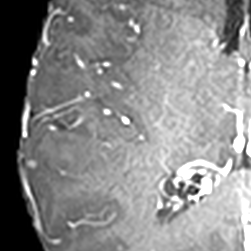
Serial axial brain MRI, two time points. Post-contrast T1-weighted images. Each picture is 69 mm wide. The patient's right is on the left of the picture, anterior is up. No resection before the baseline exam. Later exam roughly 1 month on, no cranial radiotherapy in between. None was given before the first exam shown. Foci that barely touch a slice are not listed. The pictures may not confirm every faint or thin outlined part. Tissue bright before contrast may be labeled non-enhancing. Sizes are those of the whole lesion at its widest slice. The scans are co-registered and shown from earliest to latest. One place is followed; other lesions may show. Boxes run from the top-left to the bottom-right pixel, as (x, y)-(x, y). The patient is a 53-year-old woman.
First exam: 4 mm, 0.02 mL, box (27, 159)-(37, 168).
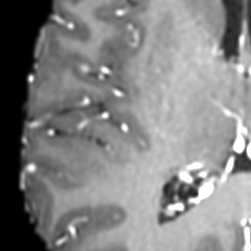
Second exam: 4 mm, 0.02 mL, box (26, 164)-(37, 173).
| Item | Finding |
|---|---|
| Lesion | lesion in the right temporoparietal region |
| Second exam | measures 4 mm against 4 mm before (volume 0.02 to 0.02 mL) |